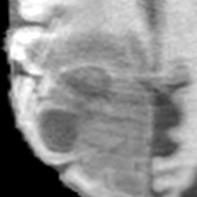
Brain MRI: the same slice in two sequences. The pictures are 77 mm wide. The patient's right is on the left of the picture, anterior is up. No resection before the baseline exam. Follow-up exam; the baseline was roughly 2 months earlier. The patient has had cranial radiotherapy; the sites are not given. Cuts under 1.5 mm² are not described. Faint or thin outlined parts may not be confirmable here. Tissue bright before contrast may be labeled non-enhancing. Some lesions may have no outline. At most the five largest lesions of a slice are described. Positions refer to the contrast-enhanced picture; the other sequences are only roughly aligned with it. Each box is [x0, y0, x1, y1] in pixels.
Unenhanced T1-weighted image.
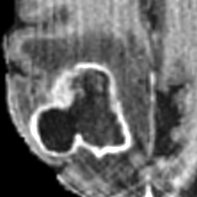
T1-weighted post-gadolinium image.
There is a ring-enhancing lesion in the right frontoparietal region, measuring 43 × 40 mm. A rim of enhancement surrounds a non-enhancing core. Location in the picture: box [30, 64, 133, 159].